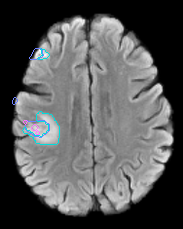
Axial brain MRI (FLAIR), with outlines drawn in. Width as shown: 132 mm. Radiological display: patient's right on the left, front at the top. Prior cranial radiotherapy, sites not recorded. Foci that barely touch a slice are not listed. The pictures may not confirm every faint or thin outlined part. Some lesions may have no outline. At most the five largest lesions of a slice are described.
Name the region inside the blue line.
A metastasis, 5 mm, lies in the right frontal region. There is a metastasis in the right frontoparietal region, measuring 19 × 13 mm. A metastasis, 10 × 7 mm, lies in the right frontal lobe.
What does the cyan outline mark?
Edema, covering 2.8 cm² of this slice.
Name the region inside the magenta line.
The non-enhancing core, 4 mm.